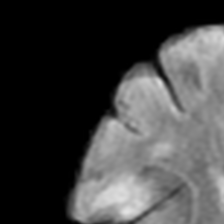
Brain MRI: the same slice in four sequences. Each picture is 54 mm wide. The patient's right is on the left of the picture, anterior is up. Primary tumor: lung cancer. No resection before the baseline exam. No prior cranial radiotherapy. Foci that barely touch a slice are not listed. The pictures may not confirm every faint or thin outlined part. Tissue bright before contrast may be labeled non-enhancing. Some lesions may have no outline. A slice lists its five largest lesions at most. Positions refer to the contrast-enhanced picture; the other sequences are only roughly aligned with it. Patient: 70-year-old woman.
FLAIR image.
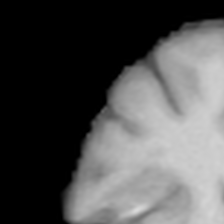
Pre-contrast T1-weighted image.
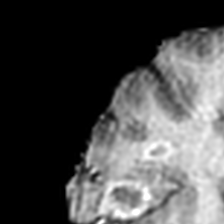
Post-contrast T1-weighted image.
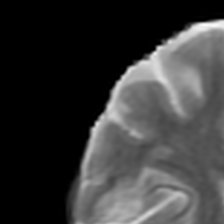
T2-weighted image.
A metastasis in the right frontal lobe measures 14 × 11 mm. A rim of enhancement surrounds a non-enhancing core. T2/FLAIR-bright signal of 6 × 2 mm, in keeping with edema, is outlined beside it. A metastasis, 8 × 6 mm, lies in the right frontal lobe. Its center does not enhance.